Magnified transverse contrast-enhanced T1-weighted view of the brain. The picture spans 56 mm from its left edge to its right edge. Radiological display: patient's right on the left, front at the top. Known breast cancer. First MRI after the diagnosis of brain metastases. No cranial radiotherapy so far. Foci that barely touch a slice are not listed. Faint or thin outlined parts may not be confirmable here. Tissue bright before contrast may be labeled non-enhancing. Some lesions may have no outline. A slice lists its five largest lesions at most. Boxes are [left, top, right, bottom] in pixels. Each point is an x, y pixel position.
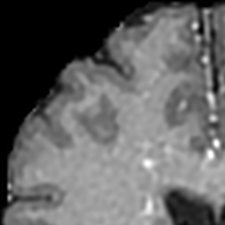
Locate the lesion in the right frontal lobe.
Box [142, 157, 155, 170].
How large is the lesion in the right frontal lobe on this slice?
About 4 mm.